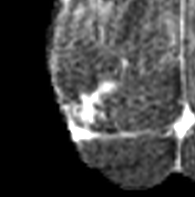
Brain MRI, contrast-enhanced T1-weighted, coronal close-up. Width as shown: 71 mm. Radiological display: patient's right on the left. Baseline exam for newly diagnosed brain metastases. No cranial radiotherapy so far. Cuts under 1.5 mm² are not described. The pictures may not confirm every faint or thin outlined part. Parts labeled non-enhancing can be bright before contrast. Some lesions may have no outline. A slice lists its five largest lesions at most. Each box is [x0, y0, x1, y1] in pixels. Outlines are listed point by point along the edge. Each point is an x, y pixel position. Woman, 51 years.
Postoperative cavity in the right parieto-occipital region, 17 × 10 mm. Position: box [76, 71, 116, 100]. In the right temporo-occipital region there is enhancement along the surgical cavity, 17 mm long and up to 5 mm thick. Position: outline 99,80 109,83 109,92 98,96 102,99 102,104 92,106 90,109 94,112 91,117 85,118 87,121 94,123 84,123 80,117 73,115 71,111 73,102 81,103 82,99 80,96 93,92.